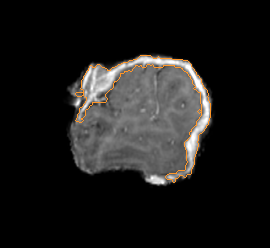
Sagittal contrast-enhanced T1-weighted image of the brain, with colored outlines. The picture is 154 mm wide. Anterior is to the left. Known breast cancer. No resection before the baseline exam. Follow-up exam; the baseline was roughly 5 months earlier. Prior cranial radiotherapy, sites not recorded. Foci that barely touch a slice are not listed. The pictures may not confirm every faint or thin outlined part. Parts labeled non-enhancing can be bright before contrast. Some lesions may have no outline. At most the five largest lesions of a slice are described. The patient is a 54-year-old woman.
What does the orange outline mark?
Over the left cerebral hemisphere there is a plaque-like enhancing deposit, 84 mm from end to end in three parts.